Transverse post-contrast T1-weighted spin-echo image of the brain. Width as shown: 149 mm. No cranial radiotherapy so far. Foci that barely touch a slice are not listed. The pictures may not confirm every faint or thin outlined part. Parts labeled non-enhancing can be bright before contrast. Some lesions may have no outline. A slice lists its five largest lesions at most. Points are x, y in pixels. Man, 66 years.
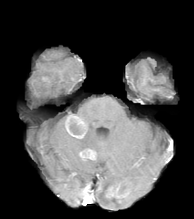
A centrally non-enhancing metastasis, 32 × 18 mm, lies in the right temporal lobe. It has a non-enhancing center. Position: (40, 86). A centrally non-enhancing metastasis near the tentorium on the right measures 22 × 17 mm. A rim of enhancement surrounds a non-enhancing core. Location in the picture: (76, 127). In the right posterior fossa there is an enhancing metastasis, 14 × 8 mm. Location in the picture: (86, 154). There is a poorly enhancing lesion in the brainstem, measuring 2 mm. Location in the picture: (92, 123). There is a faint lesion in the left parieto-occipital region, measuring 12 × 10 mm. In the picture: (121, 192).